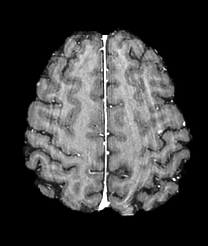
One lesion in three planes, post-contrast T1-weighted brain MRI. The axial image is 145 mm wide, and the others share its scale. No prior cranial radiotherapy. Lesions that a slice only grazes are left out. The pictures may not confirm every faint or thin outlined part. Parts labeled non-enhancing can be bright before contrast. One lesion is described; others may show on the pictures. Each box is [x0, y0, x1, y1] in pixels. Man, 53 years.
Axial: 5 mm, box [157, 129, 163, 134].
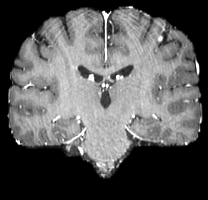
Coronal: 5 × 4 mm, box [157, 36, 164, 42].
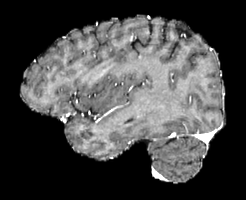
Sagittal: 4 mm, box [129, 36, 134, 42].
{"lesion": "enhancing nodule in the left frontoparietal region", "size": "5 mm axial, 4 mm high, 0.03 mL"}